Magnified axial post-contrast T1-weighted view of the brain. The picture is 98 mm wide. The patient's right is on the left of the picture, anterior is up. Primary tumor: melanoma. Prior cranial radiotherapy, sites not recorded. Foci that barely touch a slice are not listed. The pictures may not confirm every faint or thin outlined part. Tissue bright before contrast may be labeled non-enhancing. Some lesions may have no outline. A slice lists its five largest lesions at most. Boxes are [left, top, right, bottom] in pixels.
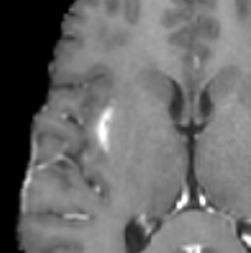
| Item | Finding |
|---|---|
| Lesion 1 | enhancing metastasis in the right subinsular region, 21 × 8 mm, with a part labeled non-enhancing; box [95, 99, 115, 153] |